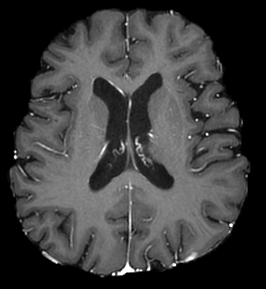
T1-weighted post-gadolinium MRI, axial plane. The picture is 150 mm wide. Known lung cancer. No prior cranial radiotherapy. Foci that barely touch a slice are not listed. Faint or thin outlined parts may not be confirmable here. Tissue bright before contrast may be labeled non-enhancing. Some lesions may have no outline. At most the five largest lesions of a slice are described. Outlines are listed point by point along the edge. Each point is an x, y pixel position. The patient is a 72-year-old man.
In the left parieto-occipital region there is a metastatic lesion, 6 × 3 mm. Location in the picture: outline (192, 253) (196, 253) (195, 258) (192, 260) (187, 260) (186, 258).